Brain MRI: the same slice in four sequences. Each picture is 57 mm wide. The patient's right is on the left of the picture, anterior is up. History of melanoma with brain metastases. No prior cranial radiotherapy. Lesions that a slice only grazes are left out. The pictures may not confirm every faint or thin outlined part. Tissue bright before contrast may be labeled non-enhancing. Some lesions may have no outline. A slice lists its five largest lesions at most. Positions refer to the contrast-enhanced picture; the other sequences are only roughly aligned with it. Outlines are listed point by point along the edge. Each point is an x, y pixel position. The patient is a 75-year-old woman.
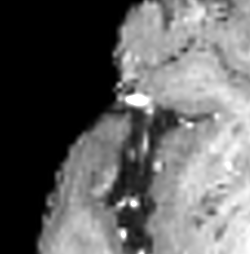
T1-weighted post-gadolinium image.
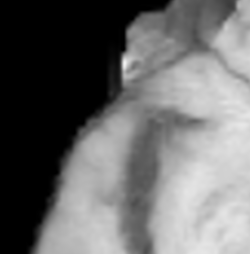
Pre-contrast T1-weighted image.
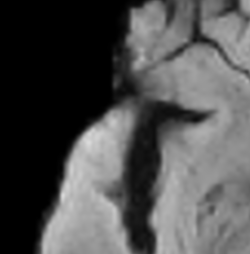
T2 FLAIR image.
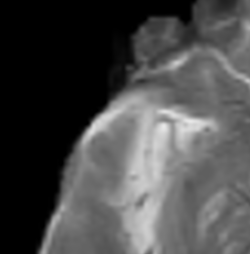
T2-weighted image.
{"lesion 1": "metastatic lesion in the right temporal lobe, 8 × 3 mm; outline 115,167 116,180 107,186 100,196 95,196 92,193 93,186 102,183 104,173"}